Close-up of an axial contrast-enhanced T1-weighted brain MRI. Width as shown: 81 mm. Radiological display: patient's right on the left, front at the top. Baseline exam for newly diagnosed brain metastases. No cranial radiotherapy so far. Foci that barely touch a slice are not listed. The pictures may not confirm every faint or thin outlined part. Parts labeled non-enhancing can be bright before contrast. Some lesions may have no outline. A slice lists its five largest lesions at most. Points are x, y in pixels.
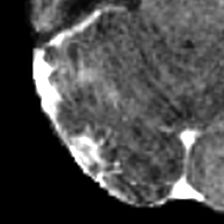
Postoperative cavity in the right parieto-occipital region, 26 × 12 mm. Position: (101, 168). In the right temporo-occipital region there is enhancing tissue at the cavity margin, 11 × 6 mm. In the picture: (82, 140).